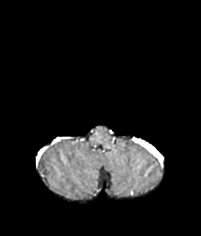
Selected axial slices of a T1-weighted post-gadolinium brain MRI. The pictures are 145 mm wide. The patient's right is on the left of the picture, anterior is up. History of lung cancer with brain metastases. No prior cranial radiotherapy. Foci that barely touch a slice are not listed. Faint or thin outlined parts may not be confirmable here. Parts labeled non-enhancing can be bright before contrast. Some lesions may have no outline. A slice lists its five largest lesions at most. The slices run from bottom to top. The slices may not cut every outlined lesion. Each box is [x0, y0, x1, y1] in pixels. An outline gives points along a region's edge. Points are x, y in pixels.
Slice 1: No metastasis recorded here.
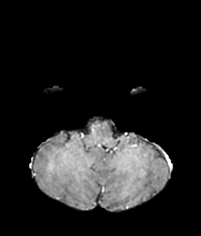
Slice 2: No metastasis recorded here.
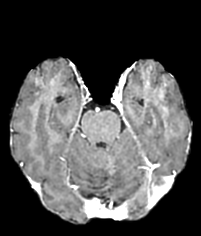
Slice 3: No lesion marked on this slice.
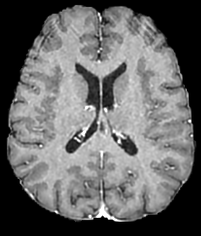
Slice 4: No metastasis recorded here.
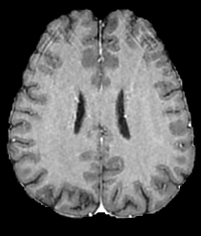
Slice 5: No metastasis recorded here.
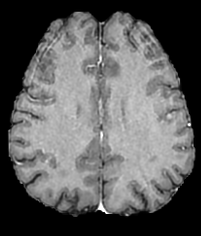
Slice 6: Faint lesion in the left frontoparietal region, 4 mm, box [160, 120, 164, 124]; metastasis in the left frontoparietal region, 5 × 5 mm.
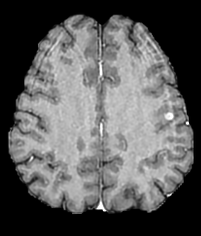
Slice 7: Enhancing metastasis in the left frontoparietal region, 8 × 7 mm.
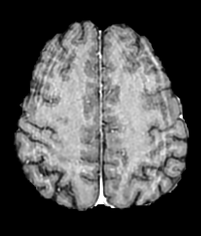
Slice 8: Poorly enhancing lesion in the paramedian frontal region, 4 mm, box [104, 85, 108, 89].
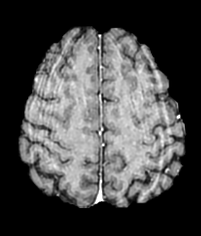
Slice 9: Enhancing lesion in the right frontal region, 5 mm.
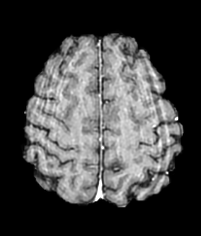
Slice 10: Enhancing metastasis in the left frontoparietal region, 4 mm.
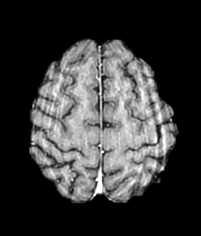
Slice 11: Metastasis in the left frontoparietal region, 5 mm.
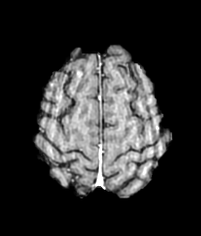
Slice 12: Enhancing nodule in the right frontal region, 4 mm; metastasis in the right frontal lobe, 7 × 7 mm.
- Outlined metastases on these slices: eight.
- The largest by volume, 8 × 7 mm, is in the left frontoparietal region.